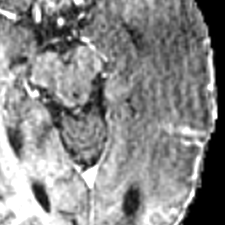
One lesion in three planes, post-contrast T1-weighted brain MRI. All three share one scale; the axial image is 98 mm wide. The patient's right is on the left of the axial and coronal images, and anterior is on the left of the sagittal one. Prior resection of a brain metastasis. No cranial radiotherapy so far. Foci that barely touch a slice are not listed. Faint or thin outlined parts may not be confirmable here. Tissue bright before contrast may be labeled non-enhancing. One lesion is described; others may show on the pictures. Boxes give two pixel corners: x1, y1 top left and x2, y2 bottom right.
Axial: 4 mm, box x1=184 y1=142 x2=193 y2=147.
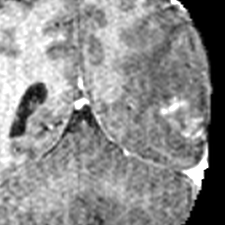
Coronal: 7 × 2 mm, box x1=186 y1=131 x2=201 y2=136.
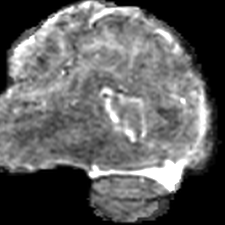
Sagittal: 2 mm, box x1=142 y1=131 x2=146 y2=136.
The images show enhancing tissue at the cavity margin in the left temporal lobe. It extends over 4 mm in the axial plane and 3 mm in height; volume 0.01 mL.